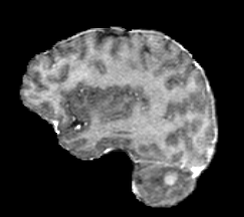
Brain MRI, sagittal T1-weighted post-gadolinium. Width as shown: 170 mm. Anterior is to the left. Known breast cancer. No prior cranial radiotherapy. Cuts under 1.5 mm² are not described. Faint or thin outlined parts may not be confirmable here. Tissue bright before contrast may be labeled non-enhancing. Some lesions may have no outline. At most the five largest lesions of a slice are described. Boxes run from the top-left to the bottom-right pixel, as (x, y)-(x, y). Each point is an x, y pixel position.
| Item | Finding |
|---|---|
| Lesion 1 | faint lesion in the left frontal lobe, 3 mm; box (70, 43)-(74, 46) |
| Lesion 2 | faint lesion in the left frontoparietal region, 4 mm; box (151, 58)-(157, 60) |
| Lesion 3 | enhancing lesion in the left cerebellar hemisphere, 17 × 10 mm in two parts; parts at box (164, 171)-(178, 186) and box (167, 190)-(174, 195) |
| Lesion 4 | poorly enhancing lesion in the left cerebellar hemisphere, 8 × 2 mm; (191, 189) |
| Lesion 5 | enhancing lesion in the left occipital lobe, 8 × 6 mm; box (206, 147)-(214, 158) |